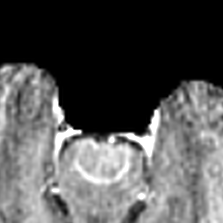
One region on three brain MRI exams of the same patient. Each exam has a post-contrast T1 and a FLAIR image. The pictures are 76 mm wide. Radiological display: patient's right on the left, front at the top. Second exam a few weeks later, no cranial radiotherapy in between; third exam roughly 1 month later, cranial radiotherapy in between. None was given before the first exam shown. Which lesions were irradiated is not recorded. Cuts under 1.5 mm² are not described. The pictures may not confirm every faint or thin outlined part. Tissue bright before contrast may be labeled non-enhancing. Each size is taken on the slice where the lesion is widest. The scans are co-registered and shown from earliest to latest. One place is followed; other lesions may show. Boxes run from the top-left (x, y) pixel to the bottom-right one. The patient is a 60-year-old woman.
First exam: 19 × 15 mm, 2.0 mL, box (74, 138) to (128, 185).
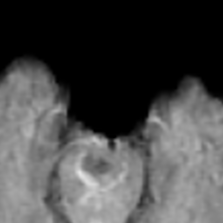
First exam, FLAIR: edema 22 × 17 mm at this level, 2.7 mL in all.
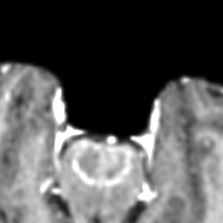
Second exam: 21 × 16 mm, 2.9 mL, box (73, 140) to (130, 189).
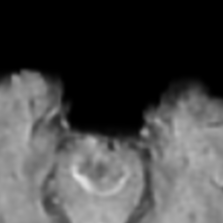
Second exam, FLAIR: edema 22 × 13 mm at this level, 1.7 mL in all.
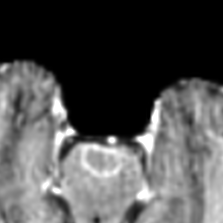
Third exam: 16 × 13 mm, 1.0 mL, box (81, 144) to (122, 177).
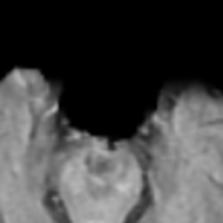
Third exam, FLAIR: edema 6 × 3 mm at this level, 0.08 mL in all.
A lesion in the brainstem is followed. On the second exam, it measures 21 mm against 19 mm before (volume 2.0 to 2.9 mL). On the third exam, it is smaller: 16 mm, previously 21 mm (volume 2.9 to 1.0 mL). Over the same time the edema decreased from 2.7 to 0.08 mL.